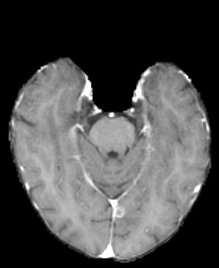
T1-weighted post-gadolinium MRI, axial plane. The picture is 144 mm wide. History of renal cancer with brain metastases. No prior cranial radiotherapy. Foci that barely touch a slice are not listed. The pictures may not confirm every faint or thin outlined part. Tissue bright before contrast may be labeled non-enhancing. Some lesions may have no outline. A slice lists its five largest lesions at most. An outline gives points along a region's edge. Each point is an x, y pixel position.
An enhancing nodule, 9 × 8 mm, lies near the tentorium on the left. Its center does not enhance. Location in the picture: outline 117,206 124,207 126,211 125,215 121,218 114,217 114,209.